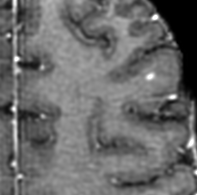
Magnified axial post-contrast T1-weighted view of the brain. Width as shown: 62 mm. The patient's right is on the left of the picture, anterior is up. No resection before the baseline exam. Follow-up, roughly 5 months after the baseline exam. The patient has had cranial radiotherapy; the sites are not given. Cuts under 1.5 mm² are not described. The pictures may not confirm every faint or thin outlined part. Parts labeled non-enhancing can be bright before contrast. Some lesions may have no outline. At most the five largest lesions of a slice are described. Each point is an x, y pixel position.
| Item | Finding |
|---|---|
| Lesion 1 | metastasis in the paramedian frontal region, 4 mm, with a part labeled non-enhancing; (26, 144) |
| Lesion 2 | metastasis in the left frontal lobe, 4 mm; (150, 76) |